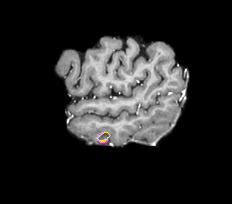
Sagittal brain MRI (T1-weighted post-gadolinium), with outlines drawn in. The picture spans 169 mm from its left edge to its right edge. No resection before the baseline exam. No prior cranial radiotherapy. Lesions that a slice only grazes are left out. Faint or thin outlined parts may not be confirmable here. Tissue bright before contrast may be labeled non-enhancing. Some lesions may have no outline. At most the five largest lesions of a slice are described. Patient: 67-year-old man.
Magenta: tumor; yellow: non-enhancing core.
There is a largely non-enhancing metastasis in the right temporal lobe, measuring 10 × 7 mm. It enhances as a rim around a non-enhancing center.